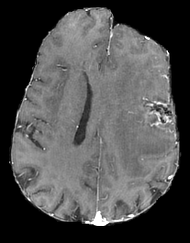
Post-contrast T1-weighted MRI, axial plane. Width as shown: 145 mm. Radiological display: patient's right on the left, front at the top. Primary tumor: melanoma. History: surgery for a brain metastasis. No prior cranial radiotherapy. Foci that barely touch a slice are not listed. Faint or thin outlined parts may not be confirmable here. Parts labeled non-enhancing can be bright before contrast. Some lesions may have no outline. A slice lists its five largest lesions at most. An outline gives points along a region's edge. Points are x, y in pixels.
There is a surgical cavity in the left frontal lobe, 29 × 20 mm on this slice. Position: outline (143, 98) (169, 102) (172, 115) (167, 127) (158, 127) (153, 117) (145, 117) (140, 112) (135, 111) (137, 103). There is enhancement along the surgical cavity in the left frontal lobe, measuring 6 × 3 mm. Position: outline (160, 103) (165, 103) (167, 107) (161, 106). Enhancing tissue at the cavity margin, 6 × 3 mm, lies in the left frontal lobe. Location in the picture: outline (167, 117) (169, 117) (169, 122) (167, 124) (164, 124) (167, 121).